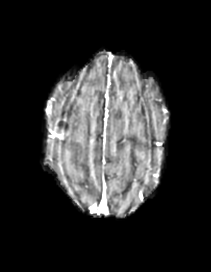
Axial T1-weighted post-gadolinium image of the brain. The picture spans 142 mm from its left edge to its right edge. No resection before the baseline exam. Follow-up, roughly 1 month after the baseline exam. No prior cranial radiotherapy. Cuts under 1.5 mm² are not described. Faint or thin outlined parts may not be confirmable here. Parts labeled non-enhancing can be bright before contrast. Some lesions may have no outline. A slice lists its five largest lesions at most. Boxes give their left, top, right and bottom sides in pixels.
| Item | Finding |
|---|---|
| Lesion 1 | ring-enhancing lesion in the right frontal lobe, 14 × 13 mm, rim-enhancing; box left=54, top=117, right=70, bottom=137 |